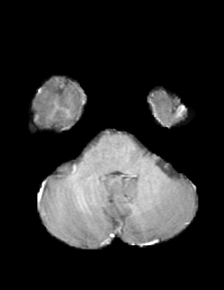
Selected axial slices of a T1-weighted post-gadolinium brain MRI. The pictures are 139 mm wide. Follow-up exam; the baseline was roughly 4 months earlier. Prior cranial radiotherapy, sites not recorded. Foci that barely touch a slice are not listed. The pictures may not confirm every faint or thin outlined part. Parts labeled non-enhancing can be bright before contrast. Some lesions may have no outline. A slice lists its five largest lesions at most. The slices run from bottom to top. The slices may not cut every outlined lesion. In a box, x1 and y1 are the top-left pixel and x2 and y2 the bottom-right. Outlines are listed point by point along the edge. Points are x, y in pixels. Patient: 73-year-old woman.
Slice 1: No metastasis is outlined at this level.
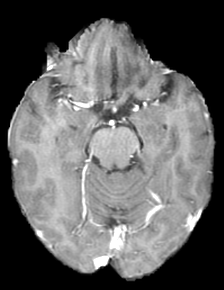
Slice 2: No metastasis is outlined at this level.
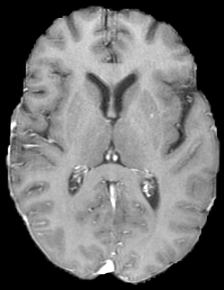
Slice 3: No metastasis is outlined at this level.
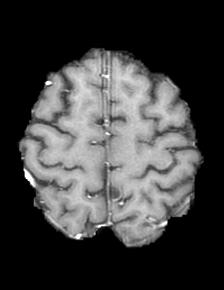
Slice 4: Poorly enhancing lesion in the left parietal lobe, 6 × 2 mm, box x1=148 y1=216 x2=156 y2=222.
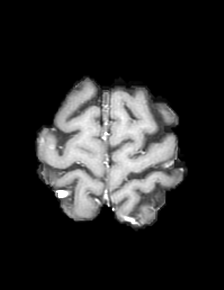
Slice 5: Metastasis in the right frontal region, 5 mm.
Findings: The exam shows two outlined metastases, 0.10 mL in all. The largest by volume, 6 × 2 mm, is in the left parietal lobe.
Impression: Multiple brain metastases.